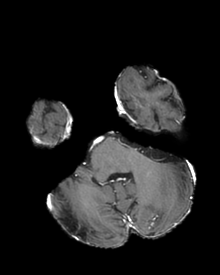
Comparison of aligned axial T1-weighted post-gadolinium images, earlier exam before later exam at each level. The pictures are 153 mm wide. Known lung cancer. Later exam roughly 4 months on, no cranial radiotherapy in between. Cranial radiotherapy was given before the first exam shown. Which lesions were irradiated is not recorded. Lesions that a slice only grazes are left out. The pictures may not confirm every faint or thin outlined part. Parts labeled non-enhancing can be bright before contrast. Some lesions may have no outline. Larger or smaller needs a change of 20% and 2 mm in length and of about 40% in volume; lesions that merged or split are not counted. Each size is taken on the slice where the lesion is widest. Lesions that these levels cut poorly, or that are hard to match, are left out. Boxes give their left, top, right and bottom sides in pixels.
Level 1, earlier: lesion in the left cerebellar hemisphere, 11 mm, parts at box left=150, top=222, right=154, bottom=226 and box left=152, top=215, right=158, bottom=220.
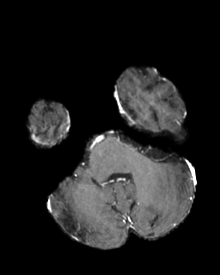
Level 1, later: the lesion in the left cerebellar hemisphere has no outline now; it measured 11 mm.
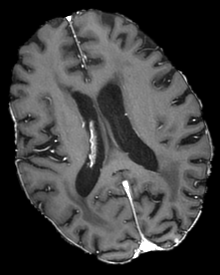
Level 2, earlier: lesion in the left occipital lobe, 4 mm, box left=174, top=238, right=179, bottom=243.
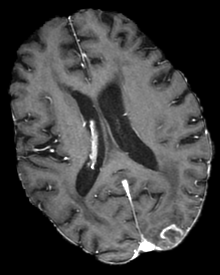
Level 2, later: the lesion in the left occipital lobe increased from 4 to 18 mm, box left=159, top=223, right=184, bottom=245.
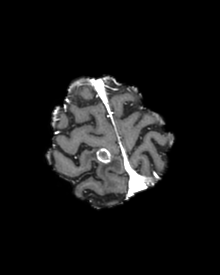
Level 3, earlier: lesion in the right frontoparietal region, 12 mm, box left=95, top=148, right=111, bottom=164.
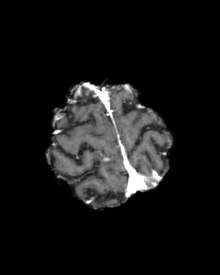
Level 3, later: the lesion in the right frontoparietal region has shrunk from 12 to 9 mm (volume 0.83 to 0.16 mL), box left=101, top=153, right=111, bottom=162.
Among the lesions described: one larger, one smaller and one no longer outlined.